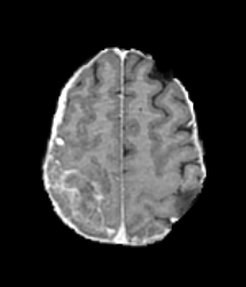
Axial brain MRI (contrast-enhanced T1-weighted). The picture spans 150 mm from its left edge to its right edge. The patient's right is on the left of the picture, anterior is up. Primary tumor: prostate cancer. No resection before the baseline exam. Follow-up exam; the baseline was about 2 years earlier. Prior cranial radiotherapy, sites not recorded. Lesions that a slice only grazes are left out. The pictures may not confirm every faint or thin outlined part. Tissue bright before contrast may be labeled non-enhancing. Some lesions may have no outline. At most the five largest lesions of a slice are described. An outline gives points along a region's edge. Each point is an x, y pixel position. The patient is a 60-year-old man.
Findings: A plaque-like enhancing deposit on both sides of the midline measures 123 mm from end to end in three parts. Position: parts at outline 106,49 103,61 85,69 84,76 70,87 63,119 57,125 57,143 50,151 65,169 80,170 99,184 103,193 101,210 107,222 104,231 108,235 107,242 100,242 75,233 62,221 43,183 43,163 62,89 81,66 and outline 161,233 166,233 165,237 161,241 156,241 154,244 130,245 133,238 137,238 140,241 143,237 147,238 157,237 and outline 175,79 185,86 188,92 188,98 193,104 193,111 196,119 196,130 198,132 198,139 202,146 204,168 206,170 206,177 204,178 202,183 202,168 198,164 198,159 196,158 195,151 191,143 191,131 193,128 191,125 190,110 188,109 187,101 181,96 173,82.
Impression: Thin, surface-based enhancing metastasis on both sides of the midline.